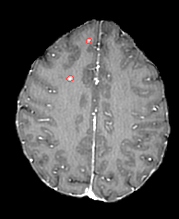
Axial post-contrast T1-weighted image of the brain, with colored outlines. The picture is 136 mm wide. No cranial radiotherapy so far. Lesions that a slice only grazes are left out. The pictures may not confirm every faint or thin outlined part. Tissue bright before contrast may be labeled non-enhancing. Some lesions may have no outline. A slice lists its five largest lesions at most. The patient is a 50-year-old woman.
Red: tumor.
Findings: This slice shows two metastases. In the right frontal lobe there is an enhancing nodule, 5 mm. There is an enhancing nodule in the right frontal lobe, measuring 4 mm.